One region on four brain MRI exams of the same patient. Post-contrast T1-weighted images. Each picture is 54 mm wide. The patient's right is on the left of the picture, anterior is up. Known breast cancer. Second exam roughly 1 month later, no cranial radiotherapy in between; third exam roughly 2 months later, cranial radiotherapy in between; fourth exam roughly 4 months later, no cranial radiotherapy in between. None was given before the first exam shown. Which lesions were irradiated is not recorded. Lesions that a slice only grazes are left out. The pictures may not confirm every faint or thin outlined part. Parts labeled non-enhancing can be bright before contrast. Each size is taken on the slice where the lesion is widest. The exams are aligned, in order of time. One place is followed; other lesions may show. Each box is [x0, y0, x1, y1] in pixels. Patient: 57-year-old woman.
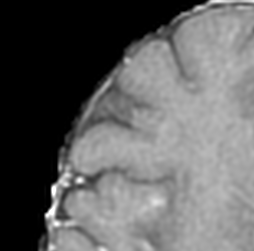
First exam: 4 mm, 0.03 mL, box [147, 193, 166, 207].
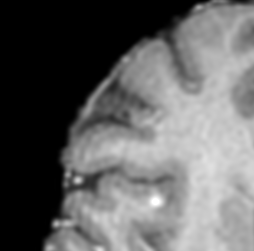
Second exam: 4 mm, 0.02 mL, box [150, 191, 167, 206].
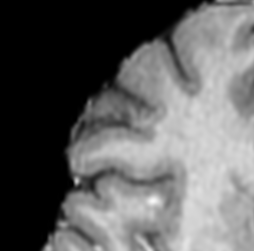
Third exam: 4 mm, 0.02 mL, box [145, 196, 160, 207].
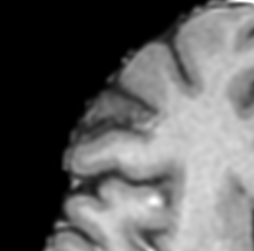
Fourth exam: 3 mm, 0.01 mL, box [148, 196, 160, 206].
A metastasis in the right frontal lobe is followed. On the second exam, it measures about the same, 4 mm. On the third exam, it measures 4 mm against 4 mm before (volume 0.02 to 0.02 mL). On the fourth exam, it measures 3 mm against 4 mm before (volume 0.02 to 0.01 mL).